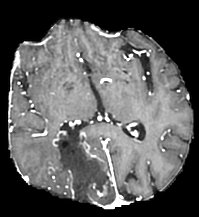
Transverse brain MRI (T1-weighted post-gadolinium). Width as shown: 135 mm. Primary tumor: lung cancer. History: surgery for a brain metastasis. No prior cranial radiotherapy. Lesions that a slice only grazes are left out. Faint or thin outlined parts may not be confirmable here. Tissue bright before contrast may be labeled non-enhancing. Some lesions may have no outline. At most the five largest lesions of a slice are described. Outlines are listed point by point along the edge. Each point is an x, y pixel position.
- A resection cavity of 53 × 32 mm lies in the right parieto-occipital region. Position: outline 60,133 81,140 84,137 90,151 107,160 110,190 102,198 92,190 93,204 82,204 70,194 69,179 61,169 61,154 55,144.
- Enhancement along the surgical cavity in the right frontoparietal region measures 13 mm long and up to 3 mm thick. Position: outline 59,131 66,131 66,135 61,134 59,136 59,141 55,143 58,147 54,147 53,139 56,137.
- Enhancing tissue at the cavity margin, 14 mm long and up to 4 mm thick, lies in the right cerebral hemisphere. In the picture: outline 82,131 84,131 87,135 87,141 88,143 90,144 90,149 84,144 84,139 84,138 82,140 80,140 80,133.